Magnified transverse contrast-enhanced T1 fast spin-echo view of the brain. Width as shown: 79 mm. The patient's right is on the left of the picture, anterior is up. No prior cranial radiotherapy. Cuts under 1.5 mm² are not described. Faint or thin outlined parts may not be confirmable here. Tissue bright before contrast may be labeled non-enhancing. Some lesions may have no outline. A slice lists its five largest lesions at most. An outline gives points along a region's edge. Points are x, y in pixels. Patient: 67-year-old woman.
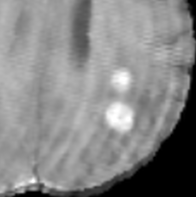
There is an enhancing lesion in the left parietal lobe, measuring 11 × 10 mm. In the picture: outline 111,105 124,107 126,123 121,129 110,127 108,120 103,116 103,109. An enhancing lesion in the left frontoparietal region measures 11 × 10 mm. In the picture: outline 116,67 123,67 131,73 131,84 124,91 114,91 108,86 110,73.